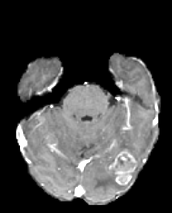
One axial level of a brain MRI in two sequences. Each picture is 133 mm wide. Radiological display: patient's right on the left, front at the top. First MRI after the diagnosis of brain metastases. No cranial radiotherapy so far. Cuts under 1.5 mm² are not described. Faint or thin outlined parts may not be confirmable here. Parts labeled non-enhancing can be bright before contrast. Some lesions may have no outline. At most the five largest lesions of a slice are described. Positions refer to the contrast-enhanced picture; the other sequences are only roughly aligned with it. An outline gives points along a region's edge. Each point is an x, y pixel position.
Contrast-enhanced T1-weighted image.
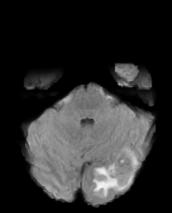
T2 FLAIR image.
Findings: An enhancing lesion near the tentorium on the left measures 29 × 23 mm. It is partly non-enhancing. Bright T2/FLAIR signal (edema) of 34 × 25 mm surrounds it. Position: outline (123, 149) (131, 151) (138, 163) (138, 168) (132, 175) (131, 182) (126, 186) (120, 186) (115, 180) (115, 175) (111, 171) (107, 173) (107, 166) (113, 162) (116, 155).
Impression: Metastasis near the tentorium on the left.